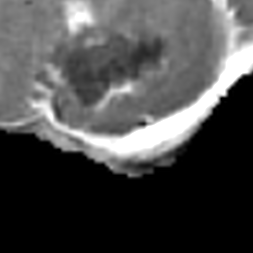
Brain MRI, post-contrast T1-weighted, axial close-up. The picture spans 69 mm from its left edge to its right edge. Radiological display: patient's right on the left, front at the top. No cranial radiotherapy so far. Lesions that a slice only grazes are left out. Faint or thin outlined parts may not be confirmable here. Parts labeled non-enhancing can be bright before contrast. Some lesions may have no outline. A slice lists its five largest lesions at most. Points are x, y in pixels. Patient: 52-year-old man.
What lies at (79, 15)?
In the left medial cerebellum there is enhancing tissue at the cavity margin, 16 × 11 mm in two parts in the part shown.